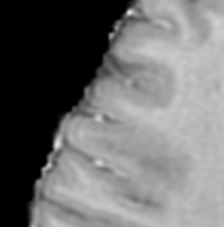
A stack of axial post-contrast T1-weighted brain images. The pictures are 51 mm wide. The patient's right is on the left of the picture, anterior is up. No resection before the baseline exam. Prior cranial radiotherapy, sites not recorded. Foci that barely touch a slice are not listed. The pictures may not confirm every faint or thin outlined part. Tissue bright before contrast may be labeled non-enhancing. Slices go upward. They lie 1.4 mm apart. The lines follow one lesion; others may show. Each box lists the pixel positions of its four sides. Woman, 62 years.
Slice 1: the lesion has no outline here.
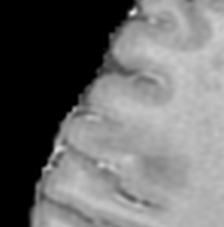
Slice 2: 3 mm, faint, box left=119, top=158, right=133, bottom=164.
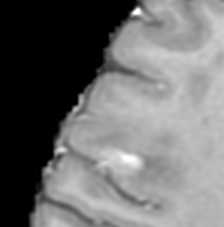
Slice 3: 9 × 6 mm, box left=103, top=148, right=140, bottom=173.
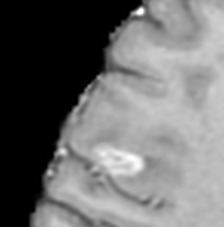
Slice 4: 13 × 8 mm, box left=93, top=142, right=146, bottom=179.
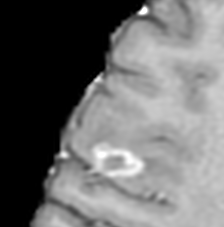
Slice 5: 13 × 8 mm, with a non-enhancing core, box left=90, top=142, right=146, bottom=179.
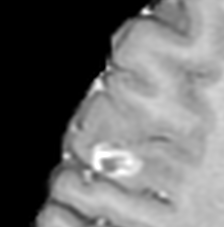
Slice 6: 12 × 8 mm, with a non-enhancing core, box left=90, top=142, right=140, bottom=179.
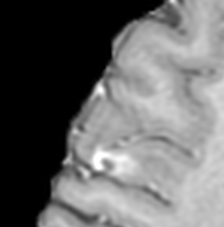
Slice 7: 11 × 7 mm, with a non-enhancing core, box left=90, top=146, right=136, bottom=179.
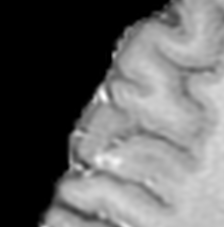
Slice 8: 9 × 5 mm, box left=91, top=149, right=128, bottom=173.
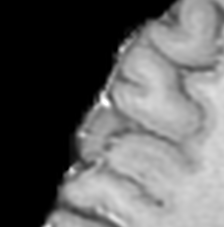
Slice 9: the lesion has no outline here.
- There is an enhancing metastasis in the right frontal lobe.
- Overall size: 13 × 8 mm axially, 10 mm craniocaudally; volume 0.50 mL.
- About 10% of the lesion does not enhance.